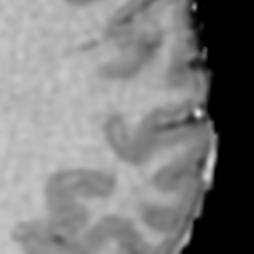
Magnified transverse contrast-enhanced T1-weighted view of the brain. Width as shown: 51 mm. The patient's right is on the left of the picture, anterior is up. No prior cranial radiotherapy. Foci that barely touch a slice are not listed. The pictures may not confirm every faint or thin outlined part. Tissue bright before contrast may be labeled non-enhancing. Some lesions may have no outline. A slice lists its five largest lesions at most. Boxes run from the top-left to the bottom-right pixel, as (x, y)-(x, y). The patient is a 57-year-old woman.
Findings: There is a plaque-like enhancing deposit over the left parieto-occipital region, measuring 2 mm. Its enhancement is faint at this level. Position: box (183, 234)-(190, 245). In the left parietal region there is an enhancing metastasis, 3 mm. In the picture: box (203, 170)-(211, 183).
Impression: Multiple brain metastases.